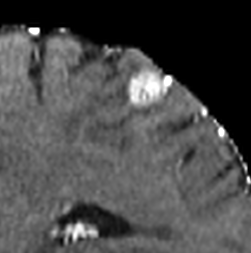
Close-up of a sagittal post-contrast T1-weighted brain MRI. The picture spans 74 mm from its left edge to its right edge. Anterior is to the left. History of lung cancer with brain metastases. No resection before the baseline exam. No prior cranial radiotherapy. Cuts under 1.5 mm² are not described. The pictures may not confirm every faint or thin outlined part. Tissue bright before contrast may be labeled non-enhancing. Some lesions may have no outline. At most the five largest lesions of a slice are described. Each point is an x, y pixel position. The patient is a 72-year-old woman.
- There is an enhancing lesion in the left parietal lobe, measuring 14 × 12 mm. In the picture: (146, 88).